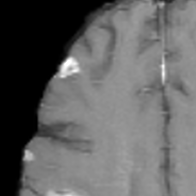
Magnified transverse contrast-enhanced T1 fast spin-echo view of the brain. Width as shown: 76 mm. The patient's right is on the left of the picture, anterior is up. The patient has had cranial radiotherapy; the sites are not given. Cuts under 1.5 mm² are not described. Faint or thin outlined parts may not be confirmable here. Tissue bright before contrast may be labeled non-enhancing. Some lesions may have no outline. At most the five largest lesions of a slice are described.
In the right frontal region there is an enhancing metastasis, 4 mm. In the right frontal lobe there is an enhancing metastasis, 9 × 7 mm. An enhancing metastasis in the right frontoparietal region measures 5 × 2 mm in the part shown.